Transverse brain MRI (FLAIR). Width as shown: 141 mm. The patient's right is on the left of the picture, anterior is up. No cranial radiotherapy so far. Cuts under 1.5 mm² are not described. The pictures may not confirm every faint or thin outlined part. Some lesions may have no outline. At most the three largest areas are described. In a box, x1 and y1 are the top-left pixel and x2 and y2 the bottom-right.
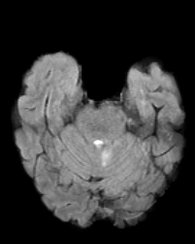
Edema of 12 × 8 mm is seen at this level, with no outlined lesion in it. Extent of the bright signal: box x1=101 y1=150 x2=111 y2=166.